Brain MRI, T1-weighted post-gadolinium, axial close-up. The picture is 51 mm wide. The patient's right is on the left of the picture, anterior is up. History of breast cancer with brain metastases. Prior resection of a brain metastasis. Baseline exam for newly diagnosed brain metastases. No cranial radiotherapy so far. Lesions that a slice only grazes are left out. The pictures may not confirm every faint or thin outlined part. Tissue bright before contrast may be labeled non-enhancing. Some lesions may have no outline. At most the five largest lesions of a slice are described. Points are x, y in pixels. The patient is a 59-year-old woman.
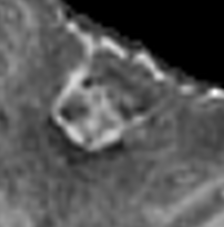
{"cavity": "in the left frontal lobe, 31 × 25 mm; (93, 126)"}